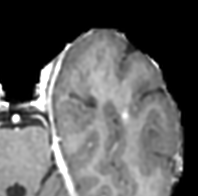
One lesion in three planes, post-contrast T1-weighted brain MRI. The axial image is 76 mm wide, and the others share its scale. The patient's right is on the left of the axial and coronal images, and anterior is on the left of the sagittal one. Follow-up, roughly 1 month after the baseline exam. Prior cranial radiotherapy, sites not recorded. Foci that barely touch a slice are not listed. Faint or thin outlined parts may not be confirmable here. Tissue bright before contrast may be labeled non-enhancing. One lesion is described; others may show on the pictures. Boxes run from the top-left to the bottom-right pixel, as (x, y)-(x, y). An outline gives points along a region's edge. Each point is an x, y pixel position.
Axial: 6 × 4 mm, outline (124, 108) (128, 109) (128, 121) (127, 122) (123, 122) (120, 117) (121, 113) (124, 110).
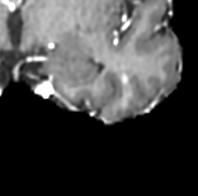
Coronal: 4 mm, box (120, 73)-(128, 84).
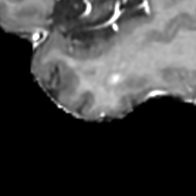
Sagittal: 6 × 5 mm, outline (113, 73) (122, 75) (122, 82) (108, 84) (108, 78).
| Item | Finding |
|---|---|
| Lesion | enhancing metastasis in the left temporal lobe |
| Size | 6 × 4 mm axial, 4 mm high, 0.04 mL |